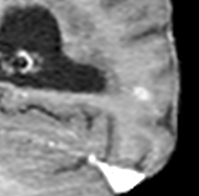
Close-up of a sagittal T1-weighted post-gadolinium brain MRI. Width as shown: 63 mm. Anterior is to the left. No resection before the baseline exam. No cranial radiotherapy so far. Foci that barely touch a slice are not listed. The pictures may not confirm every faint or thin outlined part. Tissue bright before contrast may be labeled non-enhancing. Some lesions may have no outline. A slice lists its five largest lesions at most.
An enhancing nodule, 8 × 6 mm, lies in the left occipital lobe.